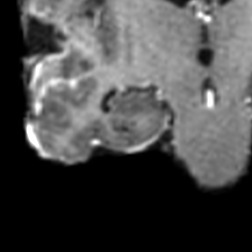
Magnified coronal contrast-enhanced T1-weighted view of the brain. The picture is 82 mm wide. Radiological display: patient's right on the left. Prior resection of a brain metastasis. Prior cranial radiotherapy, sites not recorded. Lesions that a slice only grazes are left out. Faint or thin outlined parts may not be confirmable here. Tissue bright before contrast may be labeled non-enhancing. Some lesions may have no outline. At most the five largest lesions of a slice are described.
- Postoperative cavity in the right temporoparietal region, 30 × 24 mm.
- Enhancement along the surgical cavity, 7 × 3 mm, lies in the right temporoparietal region.
- Enhancement along the surgical cavity, 11 mm long and up to 3 mm thick, lies in the right temporal lobe.
- There is enhancement along the surgical cavity in the right frontotemporal region, measuring 4 mm.